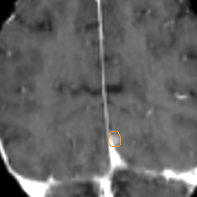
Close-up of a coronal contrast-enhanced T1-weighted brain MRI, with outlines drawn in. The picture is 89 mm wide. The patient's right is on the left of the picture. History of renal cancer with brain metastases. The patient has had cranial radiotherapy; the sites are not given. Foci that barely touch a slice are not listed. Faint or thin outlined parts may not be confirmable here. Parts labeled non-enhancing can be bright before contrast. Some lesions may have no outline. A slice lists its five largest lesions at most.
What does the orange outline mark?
Near the midline there is an enhancing nodule, 7 × 6 mm.